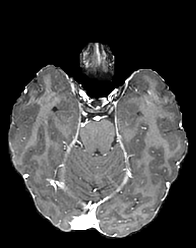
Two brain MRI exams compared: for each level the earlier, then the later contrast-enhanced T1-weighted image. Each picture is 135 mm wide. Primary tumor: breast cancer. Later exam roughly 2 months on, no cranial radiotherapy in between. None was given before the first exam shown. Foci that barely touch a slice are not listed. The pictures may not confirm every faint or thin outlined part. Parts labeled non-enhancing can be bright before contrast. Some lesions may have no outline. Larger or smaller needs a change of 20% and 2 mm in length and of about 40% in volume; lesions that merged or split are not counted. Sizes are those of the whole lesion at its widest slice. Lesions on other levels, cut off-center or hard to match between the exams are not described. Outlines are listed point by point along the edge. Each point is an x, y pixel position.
Level 1, earlier: lesion on the left, 6 mm, outline 111,107 114,107 114,110 111,112 111,114 108,114 111,109.
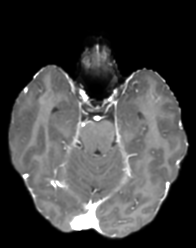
Level 1, later: the lesion on the left has no outline now; it measured 6 mm.
{"changes": "one no longer outlined"}